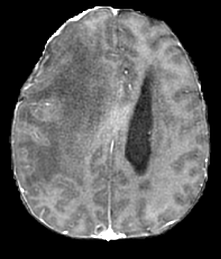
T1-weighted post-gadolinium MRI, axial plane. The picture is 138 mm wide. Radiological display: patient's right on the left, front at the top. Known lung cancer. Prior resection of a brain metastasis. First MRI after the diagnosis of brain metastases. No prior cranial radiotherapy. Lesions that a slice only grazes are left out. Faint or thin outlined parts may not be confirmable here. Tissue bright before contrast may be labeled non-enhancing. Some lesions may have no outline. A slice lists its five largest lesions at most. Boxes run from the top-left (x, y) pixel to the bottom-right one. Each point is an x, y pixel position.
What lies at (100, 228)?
There is a metastasis in the right parieto-occipital region, measuring 9 × 7 mm. A non-enhancing core lies within it.
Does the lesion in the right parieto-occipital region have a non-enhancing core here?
Yes, a non-enhancing core is outlined in it.
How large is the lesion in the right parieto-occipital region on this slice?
About 9 × 7 mm.